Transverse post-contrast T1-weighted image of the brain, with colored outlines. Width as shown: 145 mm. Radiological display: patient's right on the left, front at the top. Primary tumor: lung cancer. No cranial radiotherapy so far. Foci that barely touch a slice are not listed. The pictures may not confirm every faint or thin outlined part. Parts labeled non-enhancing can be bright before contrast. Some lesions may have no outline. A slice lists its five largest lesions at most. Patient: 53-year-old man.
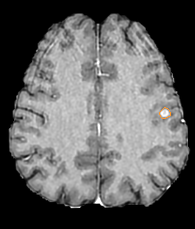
Orange: tumor.
{"lesion 1": "enhancing nodule in the left frontoparietal region, 8 × 8 mm"}